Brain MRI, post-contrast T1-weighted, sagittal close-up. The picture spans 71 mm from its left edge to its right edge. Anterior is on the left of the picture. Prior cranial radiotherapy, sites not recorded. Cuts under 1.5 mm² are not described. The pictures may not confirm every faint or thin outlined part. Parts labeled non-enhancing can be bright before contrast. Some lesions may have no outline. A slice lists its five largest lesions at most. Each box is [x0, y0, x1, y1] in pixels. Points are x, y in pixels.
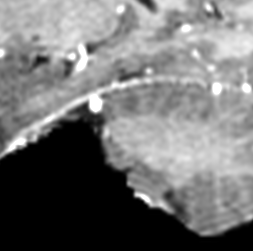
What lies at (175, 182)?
Enhancement along the surgical cavity, 6 × 3 mm, lies in the right cerebellar hemisphere.
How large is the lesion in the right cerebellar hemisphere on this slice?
About 6 × 3 mm.